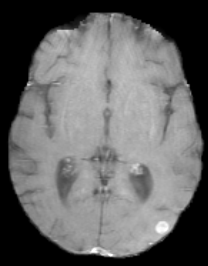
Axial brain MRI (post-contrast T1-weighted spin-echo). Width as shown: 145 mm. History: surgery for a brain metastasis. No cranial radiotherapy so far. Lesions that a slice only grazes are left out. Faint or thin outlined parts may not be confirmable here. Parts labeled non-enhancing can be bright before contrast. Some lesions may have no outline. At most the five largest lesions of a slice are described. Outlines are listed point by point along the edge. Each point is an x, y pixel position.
{"lesion 1": "enhancing nodule in the left parieto-occipital region, 12 × 10 mm; outline 160,220 167,221 168,226 166,233 163,234 155,233 154,231 155,223"}